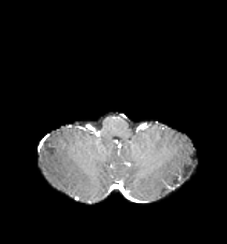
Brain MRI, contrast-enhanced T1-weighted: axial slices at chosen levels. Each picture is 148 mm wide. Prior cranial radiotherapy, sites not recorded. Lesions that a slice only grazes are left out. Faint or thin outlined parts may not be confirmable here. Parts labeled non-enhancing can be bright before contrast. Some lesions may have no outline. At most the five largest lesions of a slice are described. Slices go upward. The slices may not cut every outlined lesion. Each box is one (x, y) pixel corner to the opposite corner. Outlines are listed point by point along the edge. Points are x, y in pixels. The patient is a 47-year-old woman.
Slice 1: Faint lesion in the left cerebellar hemisphere, 5 mm, box (157, 133) to (161, 140).
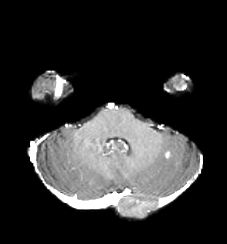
Slice 2: Enhancing lesion in the left cerebellar hemisphere, 6 × 5 mm, box (164, 150) to (172, 159).
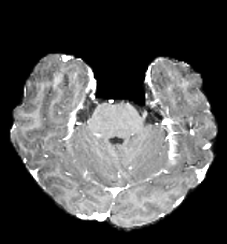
Slice 3: Poorly enhancing lesion near the tentorium on the left, 2 mm, box (187, 161) to (190, 164).
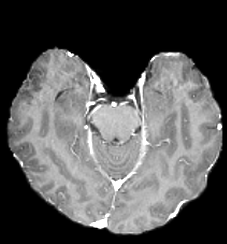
Slice 4: No lesion marked on this slice.
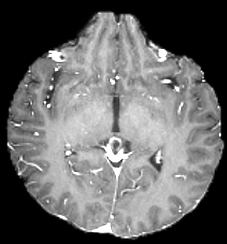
Slice 5: No metastasis is outlined at this level.
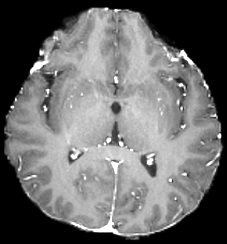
Slice 6: Enhancing nodule in the left insular region, 4 mm, box (167, 77) to (172, 82).
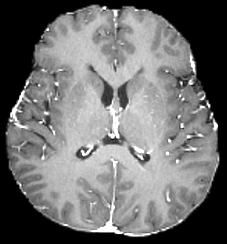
Slice 7: No metastasis is outlined at this level.
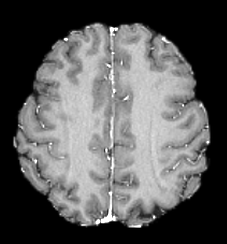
Slice 8: No lesion marked on this slice.
Findings: Four metastases are outlined on this exam, with a total volume of 0.14 mL. The largest by volume, 6 × 5 mm, is in the left cerebellar hemisphere.
Impression: Multiple brain metastases.